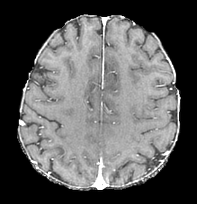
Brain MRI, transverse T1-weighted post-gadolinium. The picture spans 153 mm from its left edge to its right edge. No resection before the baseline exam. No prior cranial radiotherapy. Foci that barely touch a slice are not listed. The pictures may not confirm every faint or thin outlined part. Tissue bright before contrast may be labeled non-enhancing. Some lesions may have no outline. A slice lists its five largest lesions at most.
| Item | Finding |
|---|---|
| Lesion 1 | enhancing nodule in the left parietal lobe, 4 mm |